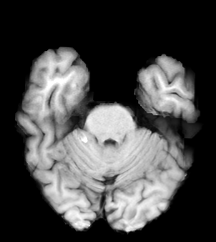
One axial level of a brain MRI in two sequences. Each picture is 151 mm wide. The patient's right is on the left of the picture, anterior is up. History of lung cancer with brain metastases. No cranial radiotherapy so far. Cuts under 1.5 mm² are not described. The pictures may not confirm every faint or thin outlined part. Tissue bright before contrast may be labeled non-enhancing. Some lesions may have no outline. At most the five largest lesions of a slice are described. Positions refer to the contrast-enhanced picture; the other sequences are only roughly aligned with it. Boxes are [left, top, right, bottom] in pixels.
Pre-contrast T1-weighted image.
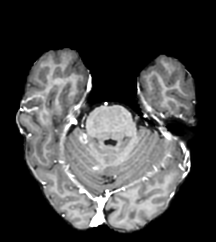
T1-weighted post-gadolinium image.
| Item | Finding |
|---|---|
| Lesion 1 | metastatic lesion in the right temporal lobe, 18 × 12 mm, rim-enhancing; box [22, 94, 44, 113] |
| Lesion 2 | enhancing metastasis near the tentorium on the right, 8 × 6 mm, with a part labeled non-enhancing; box [79, 133, 88, 144] |
| Lesion 3 | enhancing nodule in the right medial cerebellum, 5 × 3 mm; box [92, 166, 99, 170] |
| Lesion 4 | metastatic lesion in the left occipital lobe, 6 × 5 mm; box [129, 212, 136, 219] |